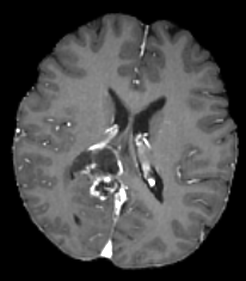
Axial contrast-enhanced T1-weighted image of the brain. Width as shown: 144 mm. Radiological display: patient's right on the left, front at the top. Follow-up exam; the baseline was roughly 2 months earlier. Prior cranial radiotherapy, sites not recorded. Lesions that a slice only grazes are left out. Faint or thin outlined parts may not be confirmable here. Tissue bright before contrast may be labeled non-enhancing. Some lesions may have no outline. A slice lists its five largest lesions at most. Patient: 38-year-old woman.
Postoperative cavity in the right cerebral hemisphere, 22 × 16 mm. In the right cerebral hemisphere there is enhancement along the surgical cavity, 33 × 25 mm.